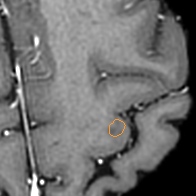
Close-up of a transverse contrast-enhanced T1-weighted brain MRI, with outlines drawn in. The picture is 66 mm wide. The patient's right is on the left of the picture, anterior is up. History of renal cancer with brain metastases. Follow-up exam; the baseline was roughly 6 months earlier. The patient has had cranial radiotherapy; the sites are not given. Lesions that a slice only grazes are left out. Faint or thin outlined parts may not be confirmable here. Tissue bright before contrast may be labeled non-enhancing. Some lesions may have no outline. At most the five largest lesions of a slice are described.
Orange: surgical cavity.
Postoperative cavity in the left frontoparietal region, 6 × 5 mm.